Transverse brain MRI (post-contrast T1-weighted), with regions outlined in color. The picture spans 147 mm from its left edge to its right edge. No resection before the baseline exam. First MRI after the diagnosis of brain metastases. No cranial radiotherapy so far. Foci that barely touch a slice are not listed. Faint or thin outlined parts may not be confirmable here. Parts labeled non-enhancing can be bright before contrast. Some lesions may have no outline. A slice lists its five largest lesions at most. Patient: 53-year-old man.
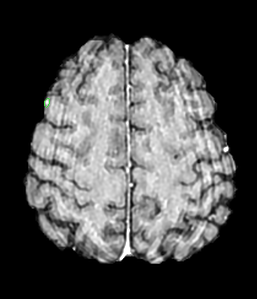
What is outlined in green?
A metastasis, 5 mm, lies at the surface of the right frontal region.